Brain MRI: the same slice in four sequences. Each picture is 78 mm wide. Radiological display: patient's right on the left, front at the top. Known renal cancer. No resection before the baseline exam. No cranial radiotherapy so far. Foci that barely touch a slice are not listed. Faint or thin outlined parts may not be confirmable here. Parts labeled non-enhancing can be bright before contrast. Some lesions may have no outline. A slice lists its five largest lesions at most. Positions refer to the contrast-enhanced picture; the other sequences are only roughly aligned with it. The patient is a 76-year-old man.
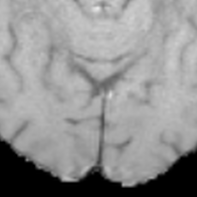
Unenhanced T1-weighted image.
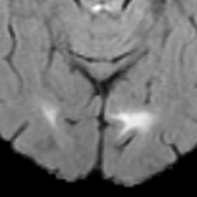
T2 FLAIR image.
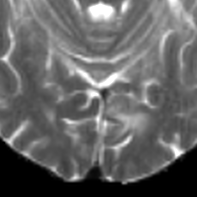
T2-weighted image.
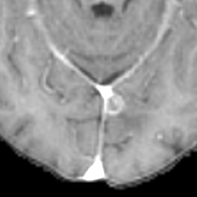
T1-weighted post-gadolinium image.
An enhancing metastasis, 10 × 9 mm, lies near the tentorium on the left. A non-enhancing core lies within it. Surrounding edema measures 19 × 11 mm on this slice.